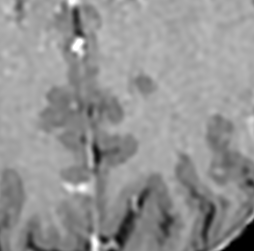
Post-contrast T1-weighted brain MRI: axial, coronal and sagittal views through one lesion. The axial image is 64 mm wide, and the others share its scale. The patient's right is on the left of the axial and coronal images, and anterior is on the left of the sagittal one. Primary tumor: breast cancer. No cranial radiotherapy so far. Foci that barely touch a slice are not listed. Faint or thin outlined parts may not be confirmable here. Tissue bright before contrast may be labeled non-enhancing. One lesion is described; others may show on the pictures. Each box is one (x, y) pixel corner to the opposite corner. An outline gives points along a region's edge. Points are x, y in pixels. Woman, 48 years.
Axial: 6 × 4 mm, outline 67,179 77,185 87,182 89,194 71,194 65,188.
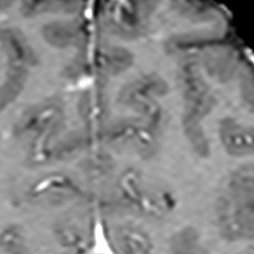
Coronal: 7 × 4 mm, outline 81,74 87,74 92,80 92,84 87,88 77,88 68,91 67,88 70,85 77,85 79,83.
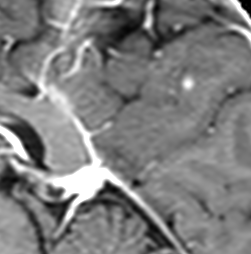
Sagittal: 4 mm, box (183, 74) to (194, 88).
The images show a metastasis in the right parietal lobe. It measures 6 × 4 mm in the axial plane and 4 mm in total height, with a volume of 0.03 mL.